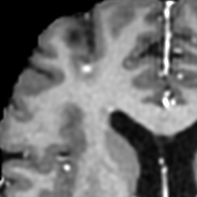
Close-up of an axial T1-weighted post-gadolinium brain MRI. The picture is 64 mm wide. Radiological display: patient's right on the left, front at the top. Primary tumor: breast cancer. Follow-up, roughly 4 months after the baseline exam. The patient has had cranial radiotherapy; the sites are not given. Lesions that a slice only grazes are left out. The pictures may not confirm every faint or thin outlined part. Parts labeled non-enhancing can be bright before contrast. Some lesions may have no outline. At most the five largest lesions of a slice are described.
An enhancing metastasis, 5 mm, lies in the right frontal lobe.